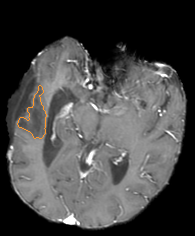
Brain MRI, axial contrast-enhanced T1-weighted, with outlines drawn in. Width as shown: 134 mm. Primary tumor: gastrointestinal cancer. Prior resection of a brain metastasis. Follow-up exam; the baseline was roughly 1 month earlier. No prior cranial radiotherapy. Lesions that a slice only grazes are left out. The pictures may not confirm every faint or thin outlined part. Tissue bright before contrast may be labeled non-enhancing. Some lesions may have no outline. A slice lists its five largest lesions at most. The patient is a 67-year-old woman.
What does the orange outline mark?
Postoperative cavity in the right temporal lobe, 36 × 19 mm.